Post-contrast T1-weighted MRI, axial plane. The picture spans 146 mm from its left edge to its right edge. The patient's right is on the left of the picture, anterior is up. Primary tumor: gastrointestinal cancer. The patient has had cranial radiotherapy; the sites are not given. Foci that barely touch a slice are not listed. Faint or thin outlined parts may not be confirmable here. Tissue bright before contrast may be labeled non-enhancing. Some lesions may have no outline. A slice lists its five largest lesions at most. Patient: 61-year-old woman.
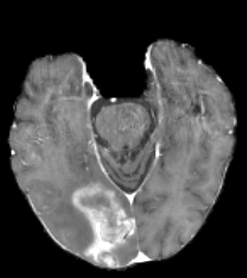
- There is a metastasis in the right parieto-occipital region, measuring 53 × 35 mm. It has a part labeled non-enhancing.